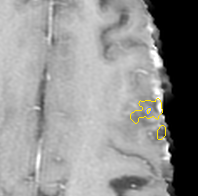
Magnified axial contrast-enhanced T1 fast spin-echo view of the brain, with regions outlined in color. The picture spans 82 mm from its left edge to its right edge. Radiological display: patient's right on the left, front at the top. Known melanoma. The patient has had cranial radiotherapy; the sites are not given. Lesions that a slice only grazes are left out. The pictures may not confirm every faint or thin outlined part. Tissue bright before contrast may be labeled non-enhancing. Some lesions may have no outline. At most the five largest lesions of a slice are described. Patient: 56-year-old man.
Blue: tumor; yellow: surgical cavity.
{"cavity": "in the left frontal lobe, 14 × 10 mm", "cavity 2": "in the left frontal lobe, 6 × 4 mm", "lesion 1": "enhancement along the surgical cavity in the left frontal lobe, 3 mm, faint"}